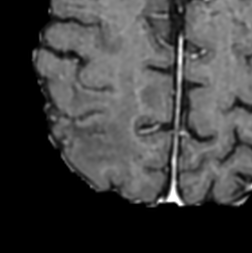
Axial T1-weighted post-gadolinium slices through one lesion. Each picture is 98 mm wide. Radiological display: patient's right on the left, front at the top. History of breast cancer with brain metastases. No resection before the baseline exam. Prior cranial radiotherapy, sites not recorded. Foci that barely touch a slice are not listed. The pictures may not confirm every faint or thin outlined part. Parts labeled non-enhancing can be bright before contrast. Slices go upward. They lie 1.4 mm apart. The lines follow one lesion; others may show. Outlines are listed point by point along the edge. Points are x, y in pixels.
Slice 1: the lesion has no outline here.
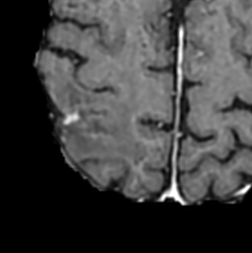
Slice 2: 7 × 5 mm, outline 73,112 77,112 81,120 73,126 65,126 63,122 66,115.
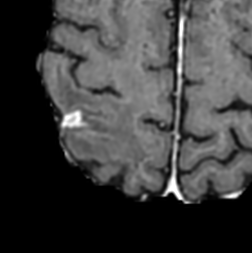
Slice 3: 11 × 9 mm, outline 74,110 81,110 84,113 88,126 84,130 71,130 67,127 62,130 61,121 63,117 68,111.
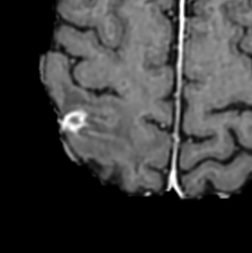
Slice 4: 12 × 9 mm, outline 78,108 86,111 88,126 77,133 62,130 61,121 65,115.
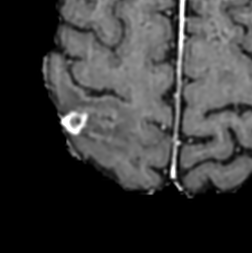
Slice 5: 12 × 10 mm, with a non-enhancing core, outline 72,110 88,112 86,126 79,135 70,135 61,125 61,119.
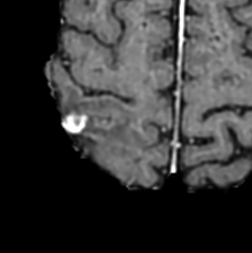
Slice 6: 10 × 8 mm, outline 74,111 85,113 88,117 81,133 70,133 66,128 66,118.
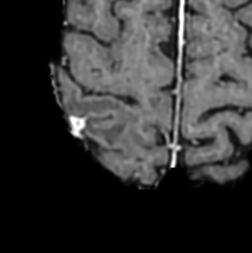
Slice 7: 7 × 6 mm, outline 70,116 86,118 86,129 72,131.
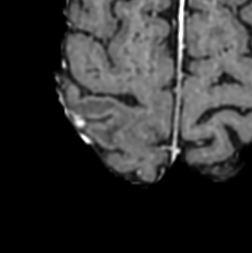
Slice 8: 6 × 4 mm, outline 76,114 84,118 84,129 74,125.
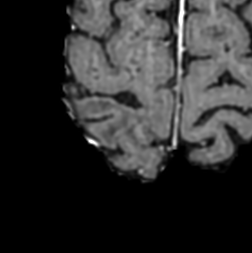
Slice 9: the lesion has no outline here.
- The images show a metastasis in the right parietal lobe.
- It measures 12 × 10 mm in the axial plane and 10 mm in total height, with a volume of 0.47 mL.